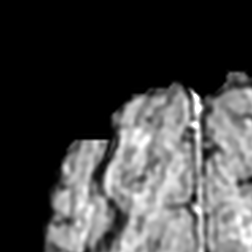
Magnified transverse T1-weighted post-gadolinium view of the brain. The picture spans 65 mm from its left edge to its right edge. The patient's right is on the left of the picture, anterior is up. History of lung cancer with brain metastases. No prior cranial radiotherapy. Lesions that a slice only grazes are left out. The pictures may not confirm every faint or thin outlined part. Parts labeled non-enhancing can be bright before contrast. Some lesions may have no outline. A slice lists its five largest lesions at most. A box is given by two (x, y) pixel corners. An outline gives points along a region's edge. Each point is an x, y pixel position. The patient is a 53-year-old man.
- In the right frontal region there is an enhancing nodule, 3 mm. Position: box (64, 164)-(70, 175).
- There is an enhancing metastasis in the right frontal lobe, measuring 7 × 6 mm. Location in the picture: outline (142, 126) (153, 133) (153, 142) (139, 151) (132, 145) (131, 132).